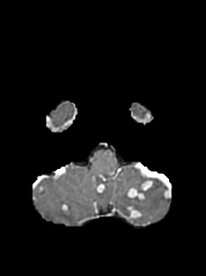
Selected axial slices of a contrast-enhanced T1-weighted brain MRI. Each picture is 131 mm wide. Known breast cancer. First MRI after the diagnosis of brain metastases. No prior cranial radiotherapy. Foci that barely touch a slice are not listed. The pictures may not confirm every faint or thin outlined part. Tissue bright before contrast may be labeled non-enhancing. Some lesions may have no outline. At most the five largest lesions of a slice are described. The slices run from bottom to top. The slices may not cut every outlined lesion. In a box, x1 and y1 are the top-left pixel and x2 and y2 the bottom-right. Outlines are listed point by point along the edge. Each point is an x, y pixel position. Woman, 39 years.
Slice 1: Metastatic lesion in the posterior fossa, near the midline, 7 × 6 mm; enhancing lesion in the left cerebellar hemisphere, 12 × 7 mm; enhancing lesion in the left cerebellar hemisphere, 11 × 7 mm; metastasis in the left cerebellar hemisphere, 10 × 6 mm; metastatic lesion in the left cerebellar hemisphere, 6 × 5 mm (nine outlined lesions in all).
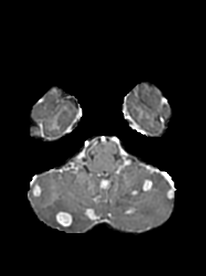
Slice 2: Metastasis in the right cerebellar hemisphere, 8 × 6 mm; enhancing metastasis in the right cerebellar hemisphere, 12 × 10 mm; enhancing lesion in the right medial cerebellum, 9 × 7 mm; enhancing metastasis in the posterior fossa, near the midline, 7 × 7 mm; metastasis in the left cerebellar hemisphere, 8 × 6 mm (eight outlined lesions in all).
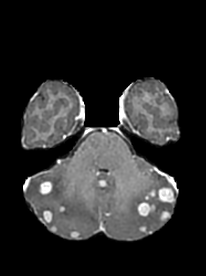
Slice 3: Metastatic lesion in the right cerebellar hemisphere, 10 × 9 mm; enhancing metastasis in the right cerebellar hemisphere, 9 × 6 mm; enhancing lesion in the left cerebellar hemisphere, 12 × 10 mm; enhancing lesion in the left cerebellar hemisphere, 18 × 10 mm in two parts; enhancing lesion in the left cerebellar hemisphere, 8 × 6 mm (ten outlined lesions in all).
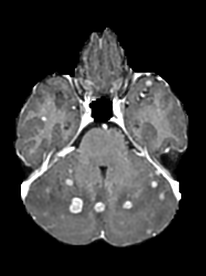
Slice 4: Metastasis in the right cerebellar hemisphere, 6 × 5 mm; enhancing metastasis in the right cerebellar hemisphere, 11 × 10 mm; metastasis in the cerebellum near the midline, 8 × 8 mm; metastasis in the left cerebellar hemisphere, 7 × 6 mm; enhancing metastasis in the left cerebellar hemisphere, 14 × 5 mm in two parts (12 outlined lesions in all).
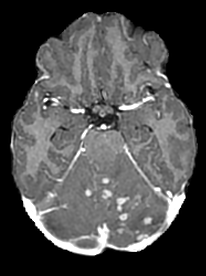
Slice 5: Enhancing lesion in the right medial cerebellum, 5 × 5 mm; enhancing lesion in the cerebellum near the midline, 7 × 6 mm; enhancing lesion in the left cerebellar hemisphere, 28 × 14 mm in four parts; enhancing metastasis near the tentorium on the left, 6 × 4 mm; metastasis in the left posterior fossa, 6 × 6 mm (seven outlined lesions in all).
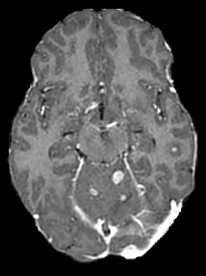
Slice 6: Enhancing metastasis in the right medial cerebellum, 6 × 4 mm; enhancing nodule in the left medial cerebellum, 10 × 8 mm; metastasis in the left cerebellar hemisphere, 5 × 4 mm; enhancing nodule in the left temporal lobe, 4 mm.
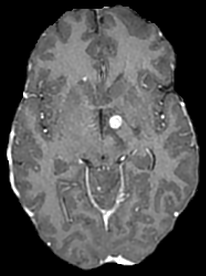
Slice 7: Enhancing metastasis in the right cerebral hemisphere, 4 mm; metastasis in the cerebellum near the midline, 2 mm; enhancing metastasis in the left cerebral hemisphere, 10 × 9 mm.
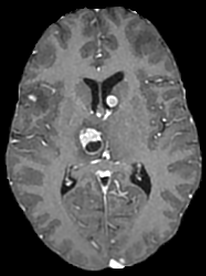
Slice 8: Enhancing nodule in the right frontal lobe, 6 × 4 mm; metastasis in the right cerebral hemisphere, 19 × 15 mm; enhancing metastasis in the left cerebral hemisphere, 8 × 8 mm; enhancing nodule in the paramedian occipital region, 3 mm; enhancing lesion in the left occipital lobe, 4 mm (six outlined lesions in all).
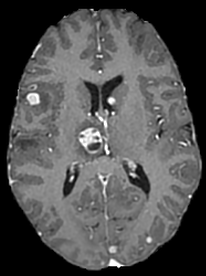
Slice 9: Enhancing lesion in the right frontal lobe, 10 × 9 mm; metastasis in the right cerebral hemisphere, 18 × 16 mm; enhancing metastasis in the left cerebral hemisphere, 6 × 6 mm; metastasis in the paramedian occipital region, 6 × 6 mm; metastasis in the left occipital lobe, 5 mm (six outlined lesions in all).
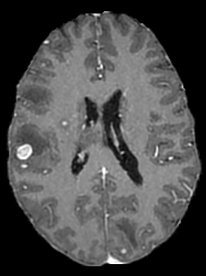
Slice 10: Enhancing metastasis in the right temporoparietal region, 12 × 10 mm; enhancing nodule in the right frontal lobe, 3 mm; metastasis in the right subinsular region, 4 mm; metastasis in the left occipital lobe, 4 mm.
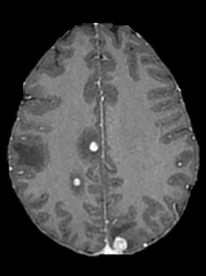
Slice 11: Enhancing metastasis in the right parietal lobe, 6 × 5 mm; enhancing lesion in the right cerebral hemisphere, 7 × 7 mm; metastasis in the left parieto-occipital region, 12 × 10 mm.
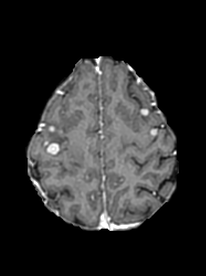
Slice 12: Enhancing lesion in the right frontoparietal region, 11 × 8 mm in two parts; enhancing nodule in the right frontal lobe, 5 mm; metastasis in the left frontal lobe, 6 × 6 mm; enhancing lesion in the left frontal lobe, 6 × 5 mm.
{"metastases on these slices": 60, "largest by volume": "19 × 15 mm in the right cerebral hemisphere"}